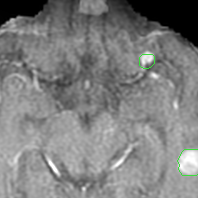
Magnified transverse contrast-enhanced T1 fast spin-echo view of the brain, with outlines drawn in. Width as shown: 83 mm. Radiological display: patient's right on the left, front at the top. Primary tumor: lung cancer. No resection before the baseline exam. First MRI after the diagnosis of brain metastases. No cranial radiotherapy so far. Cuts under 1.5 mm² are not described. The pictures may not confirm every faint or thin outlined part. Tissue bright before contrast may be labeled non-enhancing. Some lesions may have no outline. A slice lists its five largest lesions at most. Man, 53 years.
Green: tumor.
There is an enhancing nodule in the left frontotemporal region, measuring 7 × 6 mm. A metastatic lesion, 12 × 10 mm in the part shown, lies in the left temporal lobe.